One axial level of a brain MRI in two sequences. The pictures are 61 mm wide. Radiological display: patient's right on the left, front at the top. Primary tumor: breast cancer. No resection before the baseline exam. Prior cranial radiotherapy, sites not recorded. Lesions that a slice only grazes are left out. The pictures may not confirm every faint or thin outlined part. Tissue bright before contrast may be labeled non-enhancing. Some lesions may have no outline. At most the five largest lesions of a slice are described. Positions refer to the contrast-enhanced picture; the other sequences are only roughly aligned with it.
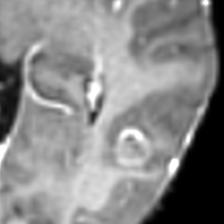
Contrast-enhanced T1-weighted image.
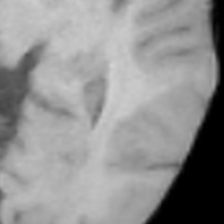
Pre-contrast T1-weighted image.
Findings: An enhancing metastasis in the left occipital lobe measures 6 × 2 mm in the part shown. A metastatic lesion in the left cerebral hemisphere measures 12 × 11 mm. It has a non-enhancing center.
Impression: Multiple brain metastases.